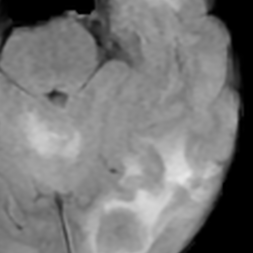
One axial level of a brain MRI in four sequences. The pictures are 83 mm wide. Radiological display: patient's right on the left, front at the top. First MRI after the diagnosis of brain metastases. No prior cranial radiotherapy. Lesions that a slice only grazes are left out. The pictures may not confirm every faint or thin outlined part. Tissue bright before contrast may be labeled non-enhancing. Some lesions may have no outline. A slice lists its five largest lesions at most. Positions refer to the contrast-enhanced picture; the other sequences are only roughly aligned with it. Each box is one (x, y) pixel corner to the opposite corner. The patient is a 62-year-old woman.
T2 FLAIR image.
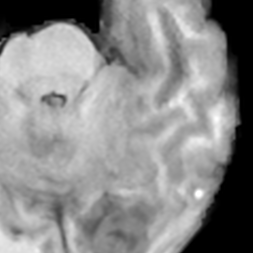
Pre-contrast T1-weighted image.
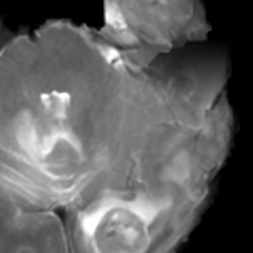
T2-weighted image.
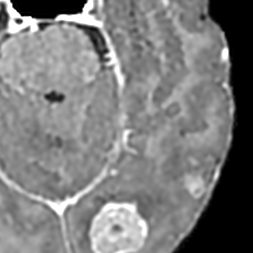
Post-contrast T1-weighted image.
A metastasis, 21 × 20 mm in the part shown, lies near the tentorium on the left. Surrounding edema measures 53 × 33 mm on this slice. Position: box (89, 201) to (148, 252). In the left temporal lobe there is a metastatic lesion, 2 mm in the part shown. Surrounding edema measures 5 × 4 mm on this slice. Location in the picture: box (163, 0) to (168, 6). In the left temporo-occipital region there is a metastasis, 7 × 7 mm. It shares the same area of edema. Position: box (184, 174) to (204, 194).